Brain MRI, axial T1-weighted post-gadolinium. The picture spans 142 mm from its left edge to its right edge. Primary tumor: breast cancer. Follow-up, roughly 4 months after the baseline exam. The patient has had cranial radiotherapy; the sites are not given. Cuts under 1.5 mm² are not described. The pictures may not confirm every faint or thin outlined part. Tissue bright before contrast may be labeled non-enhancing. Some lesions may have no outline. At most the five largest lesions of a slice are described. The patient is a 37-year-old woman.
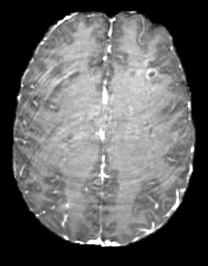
An enhancing lesion, 10 × 8 mm, lies in the left frontal lobe. It has a non-enhancing center.